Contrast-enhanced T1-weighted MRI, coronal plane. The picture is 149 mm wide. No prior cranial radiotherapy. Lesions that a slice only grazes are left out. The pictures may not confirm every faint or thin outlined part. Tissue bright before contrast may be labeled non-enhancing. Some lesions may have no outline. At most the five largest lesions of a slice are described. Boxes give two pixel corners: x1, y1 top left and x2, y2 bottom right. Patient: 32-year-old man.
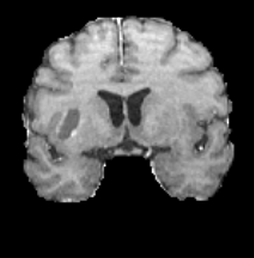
A lesion, 23 × 14 mm, lies in the right cerebral hemisphere. Position: box x1=56 y1=103 x2=81 y2=141.